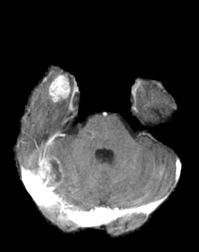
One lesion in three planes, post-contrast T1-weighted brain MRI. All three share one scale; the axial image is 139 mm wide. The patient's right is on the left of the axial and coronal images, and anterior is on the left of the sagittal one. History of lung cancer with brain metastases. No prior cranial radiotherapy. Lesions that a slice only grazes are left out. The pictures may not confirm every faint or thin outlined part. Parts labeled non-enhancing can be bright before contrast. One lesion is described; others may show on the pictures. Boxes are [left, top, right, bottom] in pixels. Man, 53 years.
Axial: 22 × 16 mm, box [48, 74, 71, 104].
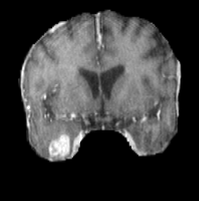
Coronal: 20 × 16 mm, box [48, 134, 70, 159].
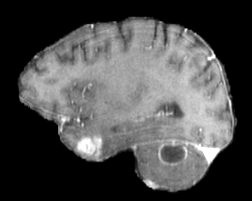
Sagittal: 21 × 19 mm, box [76, 133, 103, 159].
- The images show a metastasis in the right temporal lobe.
- Overall size: 22 × 16 mm axially, 19 mm craniocaudally; volume 3.0 mL.
- The part labeled non-enhancing makes up 59% of its volume.